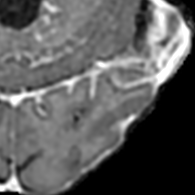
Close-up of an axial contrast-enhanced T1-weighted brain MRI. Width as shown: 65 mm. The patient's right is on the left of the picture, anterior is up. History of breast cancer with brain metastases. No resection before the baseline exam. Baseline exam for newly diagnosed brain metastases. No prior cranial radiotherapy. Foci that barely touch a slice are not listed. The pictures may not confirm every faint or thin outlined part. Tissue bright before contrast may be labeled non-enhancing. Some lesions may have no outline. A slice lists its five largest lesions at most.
There is a thin, surface-based enhancing metastasis over the left cerebral hemisphere, measuring 58 mm from end to end in four parts. An enhancing mass, 14 × 6 mm in three parts, lies in the posterior fossa, near the midline. There is a metastasis in the left medial cerebellum, measuring 3 mm.